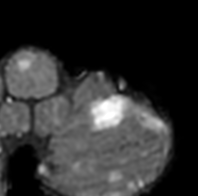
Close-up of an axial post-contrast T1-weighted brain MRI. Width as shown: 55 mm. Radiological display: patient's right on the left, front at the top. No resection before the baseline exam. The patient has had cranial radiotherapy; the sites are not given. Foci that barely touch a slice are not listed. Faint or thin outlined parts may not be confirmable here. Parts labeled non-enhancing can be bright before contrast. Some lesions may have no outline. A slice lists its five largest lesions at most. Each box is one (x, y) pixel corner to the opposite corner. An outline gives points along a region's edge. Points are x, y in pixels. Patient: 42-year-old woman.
- In the brainstem there is a metastasis, 4 mm. In the picture: box (17, 59) to (32, 72).
- A metastasis, 12 × 10 mm, lies in the left cerebellar hemisphere. In the picture: outline 111,94 118,94 127,103 122,123 109,129 93,129 89,112 92,103 107,99.
- A metastasis, 3 mm, lies in the left cerebellar hemisphere. Location in the picture: box (109, 173) to (120, 182).
- There is an enhancing nodule in the left cerebellar hemisphere, measuring 3 mm in the part shown. Location in the picture: box (110, 192) to (119, 195).